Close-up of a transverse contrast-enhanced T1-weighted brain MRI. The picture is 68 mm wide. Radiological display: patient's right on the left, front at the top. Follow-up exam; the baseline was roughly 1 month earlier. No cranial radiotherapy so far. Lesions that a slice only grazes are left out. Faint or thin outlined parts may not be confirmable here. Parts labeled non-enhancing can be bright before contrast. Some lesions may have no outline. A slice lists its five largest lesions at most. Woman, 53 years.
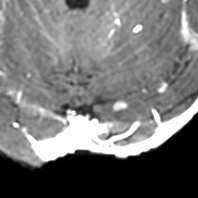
There is an enhancing nodule in the left cerebellar hemisphere, measuring 6 × 4 mm.